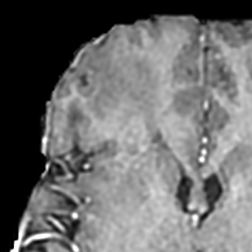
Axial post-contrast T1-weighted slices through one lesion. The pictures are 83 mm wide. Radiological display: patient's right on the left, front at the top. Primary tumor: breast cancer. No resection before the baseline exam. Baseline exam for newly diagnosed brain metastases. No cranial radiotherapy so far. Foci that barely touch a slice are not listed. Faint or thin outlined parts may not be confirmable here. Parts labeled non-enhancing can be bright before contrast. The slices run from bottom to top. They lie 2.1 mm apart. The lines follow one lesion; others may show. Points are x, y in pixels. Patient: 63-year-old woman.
Slice 1: the lesion has no outline here.
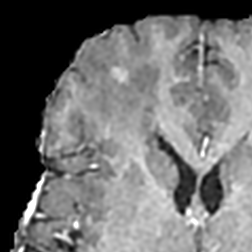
Slice 2: 6 × 5 mm, (119, 75).
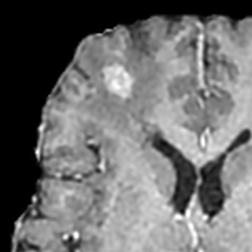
Slice 3: 13 × 10 mm, (119, 80).
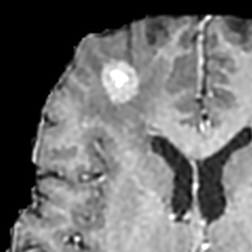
Slice 4: 16 × 13 mm, (120, 80).
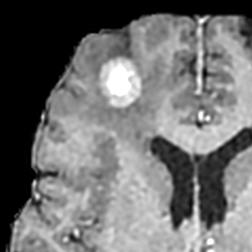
Slice 5: 17 × 15 mm, (120, 79).
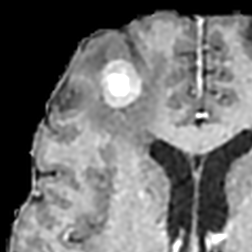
Slice 6: 17 × 15 mm, (121, 83).
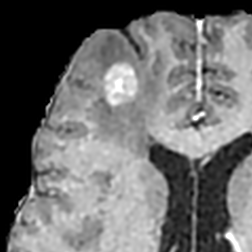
Slice 7: 15 × 13 mm, (121, 84).
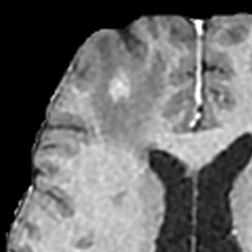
Slice 8: 11 × 9 mm, (120, 86).
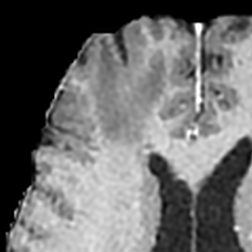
Slice 9: the lesion has no outline here.
Findings: The images show an enhancing lesion in the right frontal lobe. It measures 17 × 15 mm in the axial plane and 15 mm in total height, with a volume of 1.7 mL.